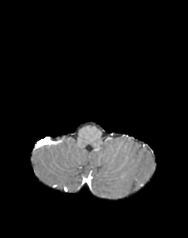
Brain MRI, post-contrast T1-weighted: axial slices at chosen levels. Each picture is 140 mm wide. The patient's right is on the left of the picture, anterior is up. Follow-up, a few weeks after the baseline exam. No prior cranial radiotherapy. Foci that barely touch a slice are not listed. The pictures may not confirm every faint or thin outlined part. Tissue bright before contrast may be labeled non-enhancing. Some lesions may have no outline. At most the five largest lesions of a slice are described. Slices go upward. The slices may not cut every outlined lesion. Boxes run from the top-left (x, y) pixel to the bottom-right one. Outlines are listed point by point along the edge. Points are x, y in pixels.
Slice 1: No lesion marked on this slice.
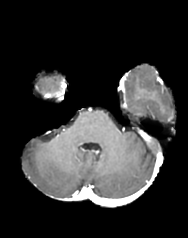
Slice 2: No lesion marked on this slice.
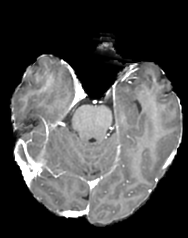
Slice 3: No lesion marked on this slice.
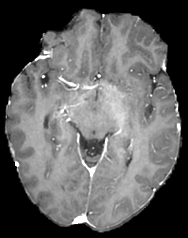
Slice 4: No lesion marked on this slice.
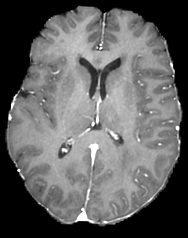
Slice 5: Faint lesion in the right frontal lobe, 2 mm, box (46, 38) to (48, 40).
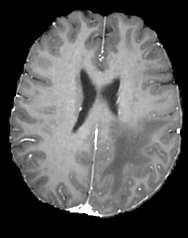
Slice 6: No lesion marked on this slice.
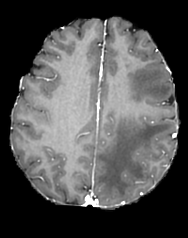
Slice 7: No metastasis recorded here.
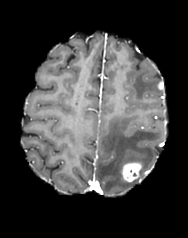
Slice 8: Metastasis in the left parietal lobe, 18 × 15 mm; enhancing nodule in the left frontal lobe, 7 × 6 mm.
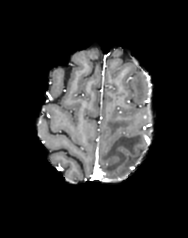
Slice 9: Enhancing metastasis in the left frontal lobe, 3 mm.
- Outlined metastases on these slices: four.
- The largest by volume, 18 × 15 mm, is in the left parietal lobe.